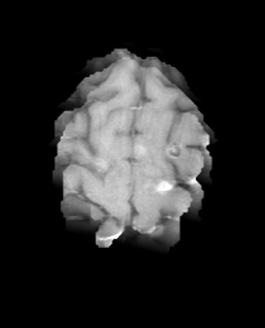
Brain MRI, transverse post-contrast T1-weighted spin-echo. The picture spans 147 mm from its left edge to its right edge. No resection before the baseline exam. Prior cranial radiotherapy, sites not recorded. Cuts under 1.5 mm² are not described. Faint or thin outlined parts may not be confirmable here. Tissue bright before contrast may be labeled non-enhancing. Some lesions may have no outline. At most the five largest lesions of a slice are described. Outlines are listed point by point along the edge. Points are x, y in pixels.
{"lesion 1": "enhancing nodule in the left frontoparietal region, 10 × 7 mm; outline 157,223 163,224 163,230 157,235 148,235 148,226", "lesion 2": "metastasis in the left frontal lobe, 11 × 7 mm; outline 165,179 174,188 170,191 157,192 155,190 157,184", "lesion 3": "poorly enhancing lesion in the left frontal lobe, 10 × 10 mm; outline 172,145 183,146 183,150 180,153 181,153 180,155 184,159 182,159 179,162 175,160 172,161 170,159 170,156 172,154 171,153"}